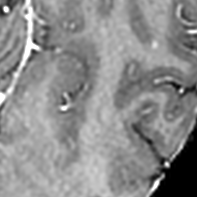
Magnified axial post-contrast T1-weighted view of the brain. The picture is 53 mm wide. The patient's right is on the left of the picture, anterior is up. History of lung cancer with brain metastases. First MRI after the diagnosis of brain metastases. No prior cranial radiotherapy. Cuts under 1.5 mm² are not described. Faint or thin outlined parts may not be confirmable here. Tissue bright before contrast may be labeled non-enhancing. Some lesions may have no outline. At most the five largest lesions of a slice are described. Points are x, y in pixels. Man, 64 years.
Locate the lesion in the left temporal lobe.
(155, 45).
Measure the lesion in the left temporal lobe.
About 3 mm.
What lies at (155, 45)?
There is an enhancing nodule in the left temporal lobe, measuring 3 mm.